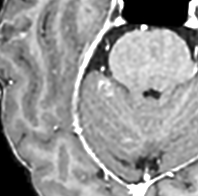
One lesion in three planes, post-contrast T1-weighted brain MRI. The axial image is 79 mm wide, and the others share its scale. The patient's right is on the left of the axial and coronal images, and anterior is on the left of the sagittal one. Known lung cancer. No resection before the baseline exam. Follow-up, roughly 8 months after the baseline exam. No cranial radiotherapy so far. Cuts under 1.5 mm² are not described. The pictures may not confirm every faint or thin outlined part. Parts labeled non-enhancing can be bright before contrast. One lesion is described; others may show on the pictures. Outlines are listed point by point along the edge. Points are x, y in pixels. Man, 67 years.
Axial: 8 × 7 mm, outline 100,79 110,80 114,88 113,97 97,92 96,84.
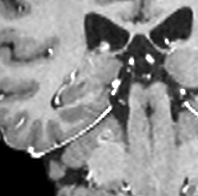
Coronal: 8 × 7 mm, outline 104,128 114,132 114,140 101,147 96,137.
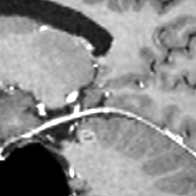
Sagittal: 8 × 7 mm, outline 85,128 97,133 97,141 90,146 85,146 79,140 79,132.
- There is a metastasis near the tentorium on the right.
- It measures 8 × 7 mm in the axial plane and 7 mm in total height, with a volume of 0.16 mL.
- About 16% of the lesion does not enhance.